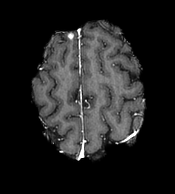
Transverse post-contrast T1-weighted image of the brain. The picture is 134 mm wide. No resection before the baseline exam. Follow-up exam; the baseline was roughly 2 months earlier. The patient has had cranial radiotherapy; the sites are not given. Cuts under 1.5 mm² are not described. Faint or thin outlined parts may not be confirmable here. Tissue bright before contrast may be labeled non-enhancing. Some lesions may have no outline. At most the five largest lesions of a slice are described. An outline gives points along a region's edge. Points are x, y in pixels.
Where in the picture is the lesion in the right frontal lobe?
Outline 70,32 75,34 73,40 70,40 67,37.
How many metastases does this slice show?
One: 6 × 6 mm in the right frontal lobe.